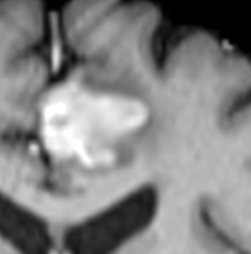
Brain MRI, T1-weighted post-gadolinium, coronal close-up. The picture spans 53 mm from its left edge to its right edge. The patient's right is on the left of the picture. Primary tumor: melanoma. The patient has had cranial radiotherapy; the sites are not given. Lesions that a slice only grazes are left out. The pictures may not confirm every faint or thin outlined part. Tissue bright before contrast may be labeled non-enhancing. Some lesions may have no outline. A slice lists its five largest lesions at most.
Findings: There is a metastatic lesion in the left frontal lobe, measuring 23 × 19 mm. It has a part labeled non-enhancing.
Impression: Metastatic lesion in the left frontal lobe.